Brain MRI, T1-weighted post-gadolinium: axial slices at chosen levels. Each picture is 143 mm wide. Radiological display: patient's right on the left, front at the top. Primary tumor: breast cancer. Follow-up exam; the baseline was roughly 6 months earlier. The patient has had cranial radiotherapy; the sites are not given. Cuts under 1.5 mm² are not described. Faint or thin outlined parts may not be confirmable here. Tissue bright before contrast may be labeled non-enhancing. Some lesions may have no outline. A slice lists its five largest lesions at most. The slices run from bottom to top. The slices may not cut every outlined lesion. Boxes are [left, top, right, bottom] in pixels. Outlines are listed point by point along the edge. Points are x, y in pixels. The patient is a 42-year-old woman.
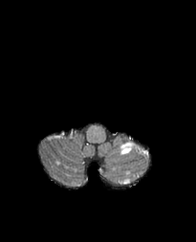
Slice 1: Enhancing metastasis in the right cerebellar hemisphere, 4 mm, (57, 162); faint lesion in the right cerebellar hemisphere, 2 mm, (73, 182); enhancing nodule in the left cerebellar hemisphere, 11 × 9 mm, (125, 148); enhancing metastasis in the left cerebellar hemisphere, 6 × 5 mm, (126, 181); enhancing metastasis in the left cerebellar hemisphere, 3 mm, (127, 172) (six outlined lesions in all).
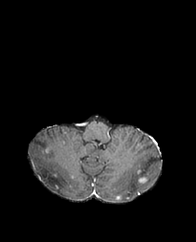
Slice 2: Enhancing nodule in the right cerebellar hemisphere, 3 mm, (46, 149); faint lesion in the right cerebellar hemisphere, 3 mm, (72, 176); enhancing lesion in the left cerebellar hemisphere, 5 × 4 mm, (118, 197); metastasis in the left cerebellar hemisphere, 8 × 6 mm, (142, 180); enhancing lesion in the left cerebellar hemisphere, 3 mm, (139, 171) (eight outlined lesions in all).
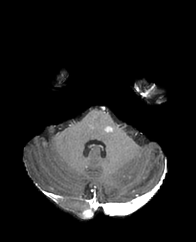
Slice 3: Enhancing lesion in the cerebellum near the midline, 2 mm, (86, 166); enhancing metastasis in the left side of the brainstem, 7 × 6 mm, (107, 129); lesion in the left cerebellar hemisphere, 2 mm, (123, 175).
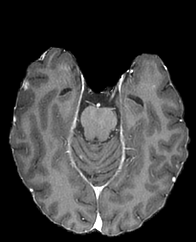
Slice 4: Enhancing lesion in the right temporal lobe, 8 × 6 mm, (26, 84); enhancing nodule in the left temporal lobe, 3 mm, (177, 166).
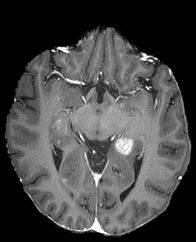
Slice 5: Lesion in the right temporal lobe, 3 mm, (58, 142); enhancing metastasis in the right parieto-occipital region, 2 mm, (64, 179); enhancing nodule in the right frontal lobe, 2 mm, (91, 36); metastasis in the paramedian occipital region, 2 mm, (100, 204); enhancing metastasis in the left cerebral hemisphere, 15 × 13 mm, (124, 146) (six outlined lesions in all).
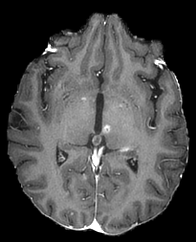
Slice 6: Metastasis in the right occipital lobe, 2 mm, (72, 213); enhancing metastasis in the right cerebral hemisphere, 4 mm, (83, 98); enhancing lesion in the right parieto-occipital region, 5 mm, (84, 176); metastasis on the left, 8 × 7 mm, (106, 128); enhancing metastasis in the left cerebral hemisphere, 8 × 5 mm, (124, 149) (six outlined lesions in all).
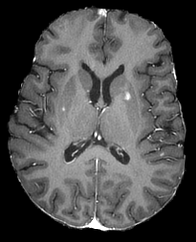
Slice 7: Enhancing nodule in the right deep gray matter, 4 mm, (63, 108); enhancing metastasis in the right frontal lobe, 6 × 6 mm, (100, 12); enhancing nodule in the left deep gray matter, 7 × 6 mm, (127, 96); enhancing nodule in the left temporoparietal region, 3 mm, (162, 153).
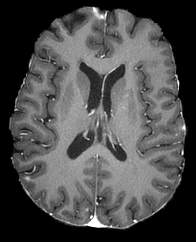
Slice 8: Enhancing lesion in the right temporoparietal region, 5 × 4 mm, (27, 178); enhancing lesion in the paramedian parieto-occipital region, 3 mm, (87, 209); enhancing metastasis in the right frontal lobe, 11 × 6 mm, (98, 14); enhancing metastasis in the left temporoparietal region, 2 mm, (176, 134); enhancing nodule in the left parietal lobe, 2 mm, (183, 127).
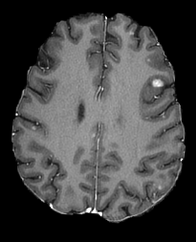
Slice 9: Enhancing nodule in the right parietal lobe, 4 mm, (33, 127); lesion in the right parietal lobe, 2 mm, (51, 155); enhancing lesion in the left frontal lobe, 2 mm, (130, 32); enhancing nodule in the left frontal lobe, 9 × 7 mm, (156, 82); metastasis in the left parietal lobe, 4 mm, (159, 187).
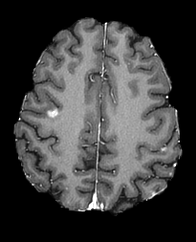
Slice 10: Enhancing lesion in the right frontal lobe, 9 × 7 mm, (51, 113); enhancing metastasis in the left parietal lobe, 4 mm, (164, 148); enhancing metastasis in the left parietal lobe, 2 mm, (169, 173).
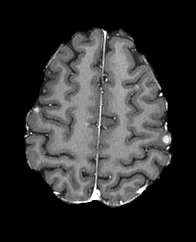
Slice 11: Enhancing metastasis in the right frontal lobe, 5 × 4 mm, (36, 109); faint lesion in the right cerebral hemisphere, 3 mm, (86, 123); enhancing metastasis in the left frontal lobe, 2 mm, (128, 132); enhancing lesion in the left frontal lobe, 3 mm, (136, 85); enhancing lesion in the left frontoparietal region, 8 × 6 mm, (166, 139).
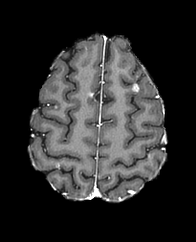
Slice 12: Faint lesion in the right frontal lobe, 3 mm, (56, 107); enhancing metastasis in the right parietal lobe, 4 mm, (57, 165); metastasis in the right frontal lobe, 5 mm, (90, 94); enhancing lesion in the left frontal lobe, 8 × 6 mm, (135, 88); metastasis in the left frontoparietal region, 4 mm, (165, 139) (six outlined lesions in all).
- Outlined metastases on these slices: 54.
- The largest by volume, 15 × 13 mm, is in the left cerebral hemisphere.